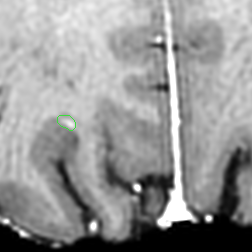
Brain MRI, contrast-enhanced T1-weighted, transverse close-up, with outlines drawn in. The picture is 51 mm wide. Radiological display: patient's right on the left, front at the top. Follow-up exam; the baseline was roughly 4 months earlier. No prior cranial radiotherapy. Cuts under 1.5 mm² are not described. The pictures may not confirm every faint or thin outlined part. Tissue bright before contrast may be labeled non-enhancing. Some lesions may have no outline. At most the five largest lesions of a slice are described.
Green: tumor.
In the right parietal lobe there is a faint lesion, 4 mm.